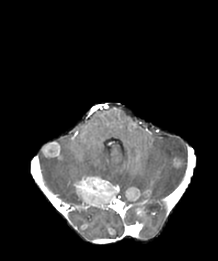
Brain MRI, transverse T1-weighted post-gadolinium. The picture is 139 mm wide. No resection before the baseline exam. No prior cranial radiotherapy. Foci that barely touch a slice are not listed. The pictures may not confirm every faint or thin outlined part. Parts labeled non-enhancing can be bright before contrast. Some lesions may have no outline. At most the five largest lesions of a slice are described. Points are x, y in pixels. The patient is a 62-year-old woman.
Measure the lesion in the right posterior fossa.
About 16 × 12 mm.
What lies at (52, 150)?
An enhancing metastasis, 16 × 12 mm, lies in the right posterior fossa.